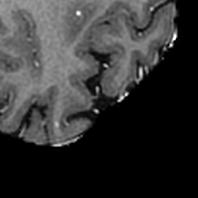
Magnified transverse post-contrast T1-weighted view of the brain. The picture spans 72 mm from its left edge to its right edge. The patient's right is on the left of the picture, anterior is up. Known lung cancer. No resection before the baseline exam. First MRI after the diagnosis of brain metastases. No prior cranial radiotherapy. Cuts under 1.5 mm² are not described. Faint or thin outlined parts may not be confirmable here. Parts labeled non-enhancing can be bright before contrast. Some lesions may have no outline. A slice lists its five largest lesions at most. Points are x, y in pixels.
{"lesion 1": "enhancing lesion in the left frontoparietal region, 2 mm; (77, 13)"}